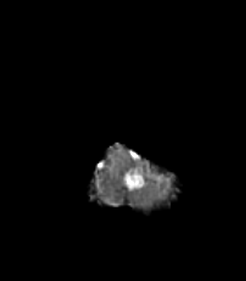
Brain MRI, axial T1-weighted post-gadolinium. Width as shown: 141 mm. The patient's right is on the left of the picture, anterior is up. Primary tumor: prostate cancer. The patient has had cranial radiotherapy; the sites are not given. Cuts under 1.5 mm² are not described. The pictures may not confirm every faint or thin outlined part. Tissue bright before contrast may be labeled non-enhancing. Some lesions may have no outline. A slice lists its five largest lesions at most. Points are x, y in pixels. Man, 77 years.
Findings: An enhancing lesion, 14 × 13 mm, lies in the left cerebellar hemisphere. Position: (132, 179).
Impression: Metastatic lesion in the left cerebellar hemisphere.